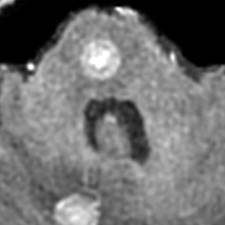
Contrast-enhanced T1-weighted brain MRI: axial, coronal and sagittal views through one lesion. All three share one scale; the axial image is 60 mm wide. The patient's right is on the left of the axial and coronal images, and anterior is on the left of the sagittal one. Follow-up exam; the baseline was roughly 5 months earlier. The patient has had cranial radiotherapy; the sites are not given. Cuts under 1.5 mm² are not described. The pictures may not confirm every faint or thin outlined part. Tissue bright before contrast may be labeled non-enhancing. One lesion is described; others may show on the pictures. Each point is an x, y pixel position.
Axial: 12 × 12 mm, (100, 59).
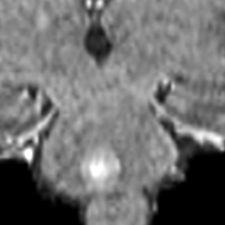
Coronal: 12 × 11 mm, (100, 167).
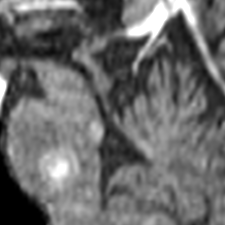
Sagittal: 12 × 11 mm, (59, 166).
- There is a metastasis in the brainstem.
- It measures 12 × 12 mm in the axial plane and 10 mm in total height, with a volume of 0.65 mL.